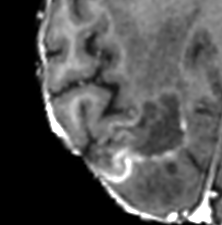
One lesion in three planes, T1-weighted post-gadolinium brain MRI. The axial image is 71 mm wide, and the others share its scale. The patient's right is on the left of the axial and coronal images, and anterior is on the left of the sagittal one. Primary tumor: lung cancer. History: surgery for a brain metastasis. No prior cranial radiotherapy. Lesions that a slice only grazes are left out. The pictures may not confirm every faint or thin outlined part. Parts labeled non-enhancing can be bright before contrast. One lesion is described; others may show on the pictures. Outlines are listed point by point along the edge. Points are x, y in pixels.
Axial: 24 × 20 mm in three parts, parts at outline 121,145 144,157 145,164 139,166 125,182 107,182 100,171 110,167 112,155 109,150 and outline 134,118 139,120 135,128 109,130 106,127 109,121 130,121 and outline 167,152 172,152 172,155 167,160 165,160 163,161 162,160 155,160 156,158 161,158.
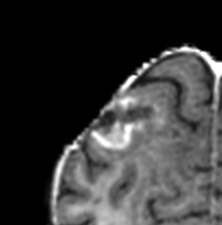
Coronal: 26 × 17 mm in three parts, parts at outline 138,119 146,120 145,131 135,133 132,143 123,150 120,133 115,136 110,149 96,144 91,138 91,133 96,130 108,132 116,121 and outline 124,95 134,95 137,99 136,106 132,105 124,112 115,99 and outline 150,106 165,107 167,113 165,125 158,127 154,123 156,119 147,113.
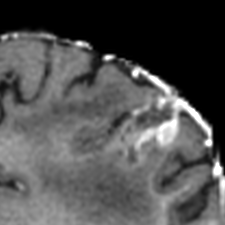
Sagittal: 21 × 16 mm in two parts, parts at outline 145,104 151,104 151,109 147,111 144,116 129,122 128,129 122,131 121,122 128,116 128,113 133,108 137,106 143,106 and outline 159,95 175,95 182,119 180,132 175,138 169,135 163,147 142,139 146,129 171,115 169,106 162,111 156,108.
- The images show enhancing tissue at the cavity margin in the right parietal lobe.
- It extends over 24 mm in the axial plane and 18 mm in height; volume 1.4 mL.